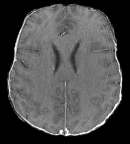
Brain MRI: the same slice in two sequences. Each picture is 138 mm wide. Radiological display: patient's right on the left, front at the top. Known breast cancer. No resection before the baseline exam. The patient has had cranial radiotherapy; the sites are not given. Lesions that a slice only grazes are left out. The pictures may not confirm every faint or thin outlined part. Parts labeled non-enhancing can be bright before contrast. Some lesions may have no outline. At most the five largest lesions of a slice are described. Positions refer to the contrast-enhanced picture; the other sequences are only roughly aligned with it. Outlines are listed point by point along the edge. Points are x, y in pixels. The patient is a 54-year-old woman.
Contrast-enhanced T1-weighted image.
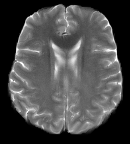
T2-weighted image.
Over the right cerebral hemisphere there is a plaque-like enhancing deposit, 135 mm from end to end in two parts. Position: parts at (9, 87) and outline 37,9 39,9 37,12 33,13 32,15 30,15 29,16 26,21 26,23 23,28 23,30 21,32 21,36 19,39 19,42 17,47 16,61 13,63 13,60 14,59 14,55 15,54 15,51 14,50 15,47 15,42 17,41 17,37 20,31 20,29 23,25 25,17. A sheet-like enhancing lesion, 112 mm long and up to 5 mm thick, lies over the left cerebral hemisphere. Location in the picture: (98, 125).